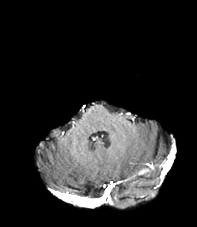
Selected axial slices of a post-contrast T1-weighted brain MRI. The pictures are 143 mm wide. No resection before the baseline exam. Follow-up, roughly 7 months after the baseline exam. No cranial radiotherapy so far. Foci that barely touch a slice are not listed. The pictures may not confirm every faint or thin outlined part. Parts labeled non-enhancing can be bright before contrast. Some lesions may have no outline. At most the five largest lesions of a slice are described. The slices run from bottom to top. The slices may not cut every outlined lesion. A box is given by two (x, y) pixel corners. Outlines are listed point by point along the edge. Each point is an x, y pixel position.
Slice 1: No metastasis is outlined at this level.
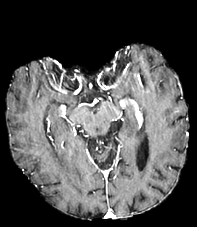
Slice 2: No metastasis recorded here.
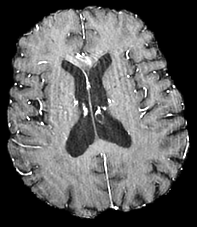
Slice 3: No metastasis is outlined at this level.
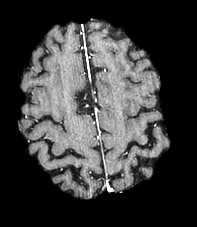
Slice 4: No lesion marked on this slice.
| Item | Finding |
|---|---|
| Metastases on these slices | 0 |